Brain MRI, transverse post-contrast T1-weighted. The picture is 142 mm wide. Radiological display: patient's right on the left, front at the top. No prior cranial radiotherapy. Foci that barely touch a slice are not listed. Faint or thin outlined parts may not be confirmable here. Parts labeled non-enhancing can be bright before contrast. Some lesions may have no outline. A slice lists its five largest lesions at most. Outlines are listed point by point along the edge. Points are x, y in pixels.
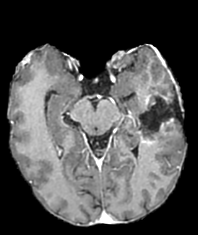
- There is a surgical cavity in the left temporal lobe, 39 × 26 mm on this slice. Position: outline 173,92 178,95 183,116 163,123 153,139 145,137 141,117 150,98 159,95 168,102.
- There is enhancing tissue at the cavity margin in the left temporal lobe, measuring 29 × 10 mm in two parts. In the picture: parts at outline 154,134 158,134 158,142 155,144 147,145 141,143 141,137 145,139 152,139 and outline 171,118 173,118 173,121 171,121 169,124 165,124 164,125 164,130 163,132 160,130 161,124 164,123 166,121 169,121.
- Enhancing tissue at the cavity margin, 18 × 8 mm in three parts, lies in the left cerebral hemisphere. Location in the picture: parts at outline 148,95 152,95 152,97 151,98 151,100 149,102 149,104 146,106 146,97 and outline 153,102 155,102 155,105 152,104 and outline 162,96 168,97 170,102 167,103 163,100.